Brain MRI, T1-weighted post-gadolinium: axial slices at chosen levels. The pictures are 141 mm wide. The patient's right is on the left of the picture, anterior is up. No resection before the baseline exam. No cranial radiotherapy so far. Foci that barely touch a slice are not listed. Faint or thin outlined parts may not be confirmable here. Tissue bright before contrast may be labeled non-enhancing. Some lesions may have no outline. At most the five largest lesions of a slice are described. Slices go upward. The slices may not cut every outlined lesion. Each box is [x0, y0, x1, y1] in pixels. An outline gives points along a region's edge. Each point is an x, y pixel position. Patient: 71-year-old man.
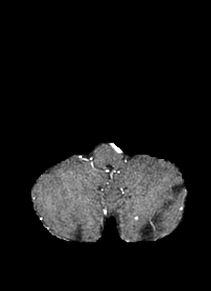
Slice 1: Enhancing metastasis in the left cerebellar hemisphere, 4 mm, box [134, 216, 138, 221].
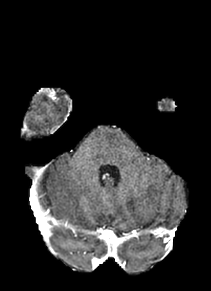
Slice 2: No lesion marked on this slice.
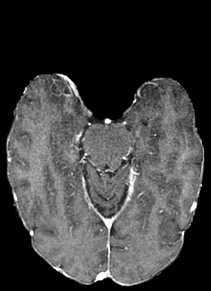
Slice 3: No lesion marked on this slice.
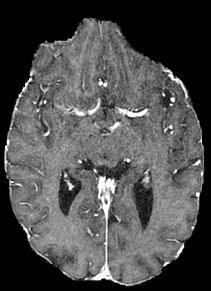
Slice 4: No metastasis recorded here.
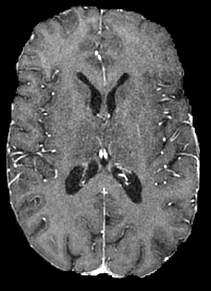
Slice 5: No metastasis is outlined at this level.
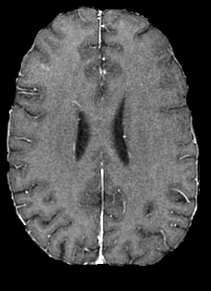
Slice 6: No lesion marked on this slice.
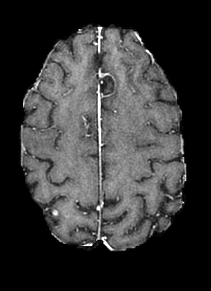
Slice 7: Metastasis in the right parietal lobe, 5 mm, box [52, 209, 59, 216].
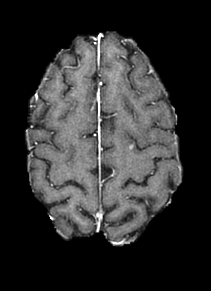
Slice 8: Metastasis in the left frontal lobe, 5 mm, box [129, 144, 134, 150].
Three metastases are outlined on this exam, with a total volume of 0.10 mL. The largest by volume lies in the right parietal lobe and measures 5 mm. Two lie above the tentorium and one below it.